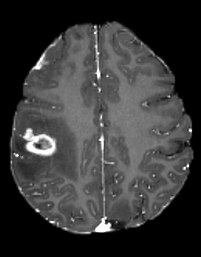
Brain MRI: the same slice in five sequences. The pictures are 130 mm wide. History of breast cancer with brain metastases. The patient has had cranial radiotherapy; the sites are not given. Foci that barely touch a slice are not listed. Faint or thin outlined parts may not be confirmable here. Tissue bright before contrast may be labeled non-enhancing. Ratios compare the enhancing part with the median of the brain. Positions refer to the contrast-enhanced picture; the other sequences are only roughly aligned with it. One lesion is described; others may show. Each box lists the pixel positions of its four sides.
Contrast-enhanced T1-weighted image.
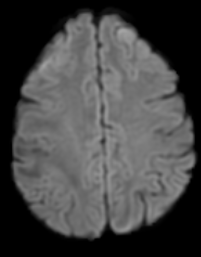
Diffusion-weighted image.
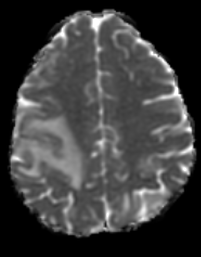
ADC map.
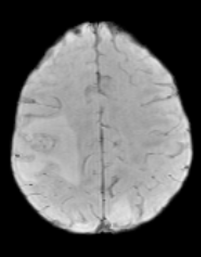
Susceptibility-weighted image.
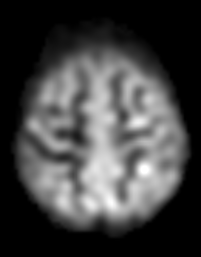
ASL perfusion image.
{"lesion": "enhancing metastasis in the right frontoparietal region, 25 × 19 mm, non-enhancing center; box left=23, top=128, right=58, bottom=156", "ADC": "ratio 1.4", "susceptibility": "no marked signal loss", "perfusion": "ratio 1.4"}